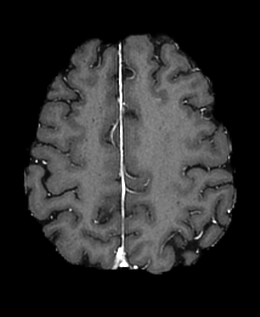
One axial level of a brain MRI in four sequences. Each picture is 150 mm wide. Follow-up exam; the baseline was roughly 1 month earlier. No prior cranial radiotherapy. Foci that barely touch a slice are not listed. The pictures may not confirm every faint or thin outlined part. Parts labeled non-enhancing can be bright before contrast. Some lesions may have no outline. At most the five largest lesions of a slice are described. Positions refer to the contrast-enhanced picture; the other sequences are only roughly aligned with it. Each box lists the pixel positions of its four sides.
Contrast-enhanced T1-weighted image.
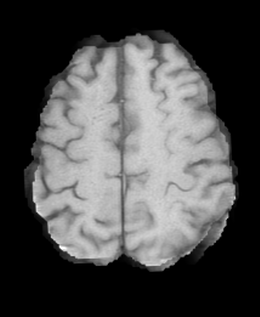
Unenhanced T1-weighted image.
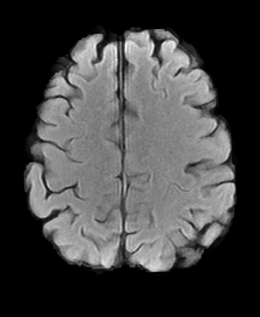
FLAIR image.
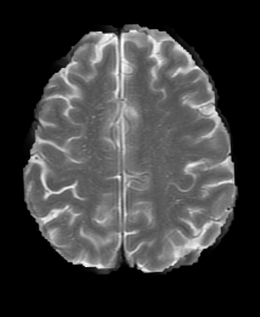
T2-weighted image.
- In the paramedian frontoparietal region there is a metastatic lesion, 14 × 2 mm. No surrounding edema is seen on this slice. Location in the picture: box left=122, top=175, right=125, bottom=200.